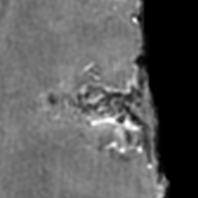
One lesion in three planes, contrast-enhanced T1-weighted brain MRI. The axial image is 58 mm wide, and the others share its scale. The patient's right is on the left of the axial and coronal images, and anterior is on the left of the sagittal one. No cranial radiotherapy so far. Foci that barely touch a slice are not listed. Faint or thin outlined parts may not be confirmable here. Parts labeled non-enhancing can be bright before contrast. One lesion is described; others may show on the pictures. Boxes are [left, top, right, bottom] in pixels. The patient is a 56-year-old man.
Axial: 14 × 6 mm in two parts, parts at box [94, 120, 105, 125] and box [109, 118, 140, 141].
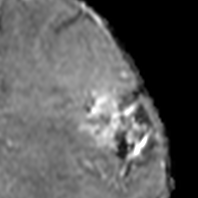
Coronal: 15 × 9 mm, box [88, 90, 137, 118].
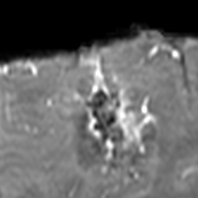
Sagittal: 8 × 5 mm, box [118, 99, 136, 122].
Findings: There is enhancing tissue at the cavity margin in the left frontal lobe. It extends over 14 mm in the axial plane and 13 mm in height; volume 0.15 mL.